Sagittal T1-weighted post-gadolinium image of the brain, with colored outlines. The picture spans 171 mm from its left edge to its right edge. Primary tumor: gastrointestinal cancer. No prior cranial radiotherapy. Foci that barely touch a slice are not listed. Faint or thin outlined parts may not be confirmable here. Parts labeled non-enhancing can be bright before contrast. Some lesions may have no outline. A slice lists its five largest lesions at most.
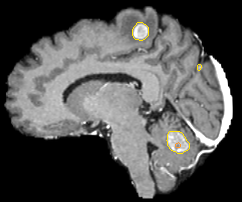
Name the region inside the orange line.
The non-enhancing core, 3 mm.
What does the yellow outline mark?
An enhancing lesion, 13 × 12 mm, lies in the right frontoparietal region. In the right cerebellar hemisphere there is a metastasis, 18 × 14 mm. It is partly non-enhancing. In the right parieto-occipital region there is an enhancing nodule, 4 mm.